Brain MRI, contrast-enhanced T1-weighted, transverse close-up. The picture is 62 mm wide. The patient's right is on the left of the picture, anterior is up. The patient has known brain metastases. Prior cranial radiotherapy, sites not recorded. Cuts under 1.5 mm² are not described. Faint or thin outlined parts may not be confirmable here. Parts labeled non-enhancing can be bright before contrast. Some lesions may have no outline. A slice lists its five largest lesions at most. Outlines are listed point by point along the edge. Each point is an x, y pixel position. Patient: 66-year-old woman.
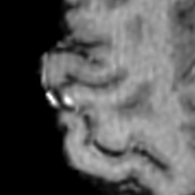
- A metastasis in the right frontoparietal region measures 5 × 3 mm. In the picture: outline 63,93 75,101 73,108 62,102.